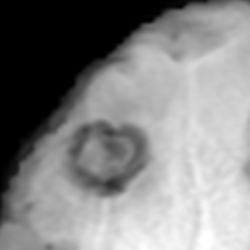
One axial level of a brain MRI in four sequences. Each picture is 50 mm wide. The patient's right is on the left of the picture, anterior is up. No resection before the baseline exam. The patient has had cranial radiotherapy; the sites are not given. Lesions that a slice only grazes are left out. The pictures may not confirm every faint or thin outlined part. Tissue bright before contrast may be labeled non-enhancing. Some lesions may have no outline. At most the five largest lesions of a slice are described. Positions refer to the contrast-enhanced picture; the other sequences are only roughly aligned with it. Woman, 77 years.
T2 FLAIR image.
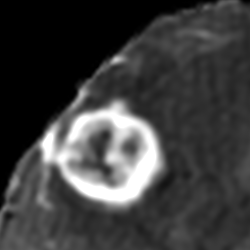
T1-weighted post-gadolinium image.
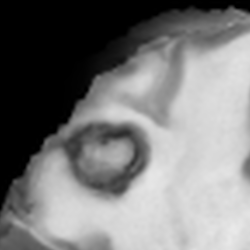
T2-weighted image.
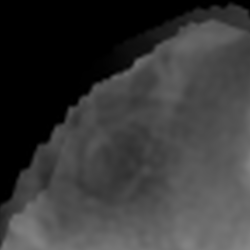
Pre-contrast T1-weighted image.
There is an enhancing metastasis in the right frontal lobe, measuring 23 × 22 mm. A rim of enhancement surrounds a non-enhancing core. T2/FLAIR-bright signal around it, in keeping with edema, spans 62 × 46 mm.